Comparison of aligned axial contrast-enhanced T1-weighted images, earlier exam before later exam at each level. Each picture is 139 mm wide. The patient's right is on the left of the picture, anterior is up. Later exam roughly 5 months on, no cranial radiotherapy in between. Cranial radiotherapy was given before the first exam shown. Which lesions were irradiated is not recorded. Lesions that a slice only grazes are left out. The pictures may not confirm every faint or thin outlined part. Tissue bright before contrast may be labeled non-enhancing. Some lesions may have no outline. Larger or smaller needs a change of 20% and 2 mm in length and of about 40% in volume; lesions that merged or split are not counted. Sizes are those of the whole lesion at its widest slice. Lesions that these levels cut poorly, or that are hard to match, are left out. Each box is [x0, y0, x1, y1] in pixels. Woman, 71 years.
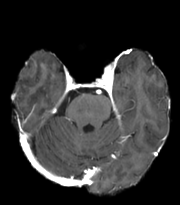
Level 1, earlier: lesion over the left frontotemporal region, 22 mm.
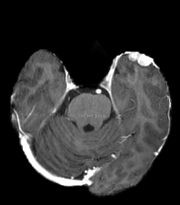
Level 1, later: the lesion over the left frontotemporal region has a volume of 5.1 mL, previously 1.1 mL.
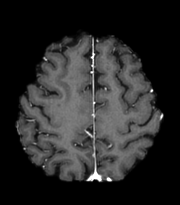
Level 2, earlier: no lesion outlined.
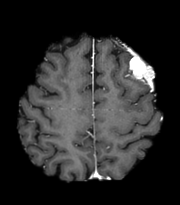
Level 2, later: the lesion in the left frontal lobe was not there before and measures 46 mm.
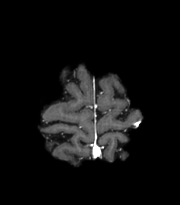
Level 3, earlier: no lesion outlined.
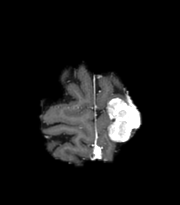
Level 3, later: the lesion at the surface of the paramedian frontal region is new, measuring 5 mm, box [96, 75, 102, 78].
- Among the lesions described: two new.